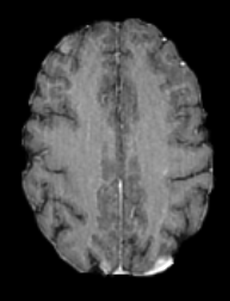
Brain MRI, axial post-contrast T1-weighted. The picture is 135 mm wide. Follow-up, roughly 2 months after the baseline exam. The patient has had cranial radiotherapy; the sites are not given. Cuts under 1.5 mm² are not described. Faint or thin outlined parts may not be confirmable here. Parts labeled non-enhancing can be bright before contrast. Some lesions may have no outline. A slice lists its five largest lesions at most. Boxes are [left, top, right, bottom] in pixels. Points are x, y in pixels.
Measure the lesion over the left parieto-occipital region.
About 19 × 9 mm.
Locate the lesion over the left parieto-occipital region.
Box [144, 255, 173, 275].